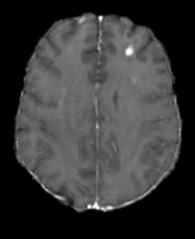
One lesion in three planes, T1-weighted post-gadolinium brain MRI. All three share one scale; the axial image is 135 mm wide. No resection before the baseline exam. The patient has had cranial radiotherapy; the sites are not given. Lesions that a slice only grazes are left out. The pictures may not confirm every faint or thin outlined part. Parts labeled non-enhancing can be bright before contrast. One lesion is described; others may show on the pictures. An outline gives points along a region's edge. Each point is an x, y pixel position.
Axial: 10 × 7 mm, outline 129,44 133,44 134,54 131,57 126,57 125,49.
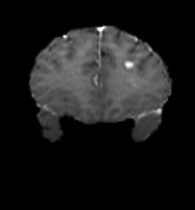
Coronal: 8 × 7 mm, outline 125,61 134,62 134,68 126,69.
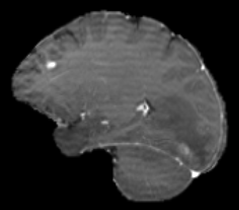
Sagittal: 9 × 7 mm, outline 47,61 57,62 57,68 47,69 45,66.
The images show an enhancing metastasis in the left frontal lobe. It measures 10 × 7 mm in the axial plane and 6 mm in total height, with a volume of 0.20 mL.